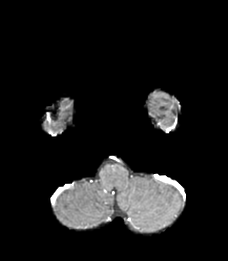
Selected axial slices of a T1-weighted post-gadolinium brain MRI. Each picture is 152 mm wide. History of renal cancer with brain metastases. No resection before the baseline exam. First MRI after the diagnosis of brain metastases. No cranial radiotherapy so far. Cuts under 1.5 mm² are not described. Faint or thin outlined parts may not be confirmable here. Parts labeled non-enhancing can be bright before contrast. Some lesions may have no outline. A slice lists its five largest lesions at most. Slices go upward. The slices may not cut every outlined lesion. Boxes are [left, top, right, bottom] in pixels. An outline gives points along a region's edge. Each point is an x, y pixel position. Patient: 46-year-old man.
Slice 1: No metastasis is outlined at this level.
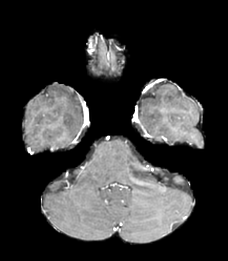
Slice 2: No metastasis is outlined at this level.
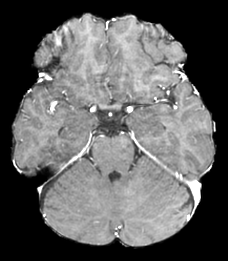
Slice 3: Lesion in the right temporal lobe, 2 mm, box [65, 127, 68, 130].
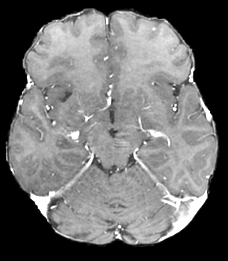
Slice 4: Enhancing nodule in the left frontal lobe, 3 mm.
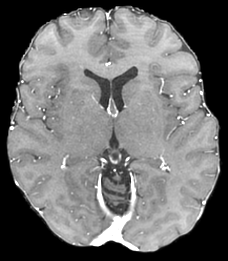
Slice 5: No lesion marked on this slice.
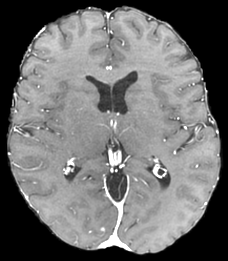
Slice 6: Enhancing metastasis near the tentorium on the right, 4 mm.
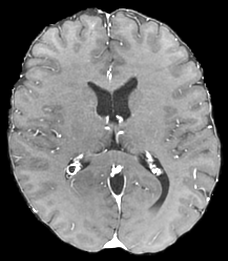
Slice 7: Metastasis in the right frontal lobe, 2 mm.
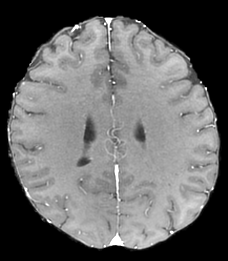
Slice 8: No lesion marked on this slice.
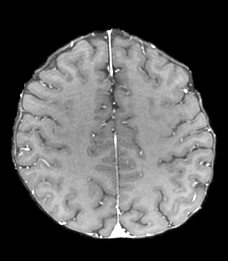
Slice 9: No metastasis recorded here.
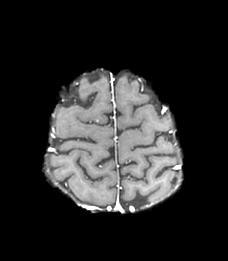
Slice 10: Enhancing nodule in the right frontoparietal region, 2 mm.
{"metastases": "5, total 0.05 mL", "largest by volume": "4 mm near the tentorium on the right"}